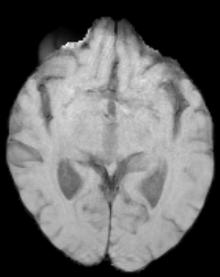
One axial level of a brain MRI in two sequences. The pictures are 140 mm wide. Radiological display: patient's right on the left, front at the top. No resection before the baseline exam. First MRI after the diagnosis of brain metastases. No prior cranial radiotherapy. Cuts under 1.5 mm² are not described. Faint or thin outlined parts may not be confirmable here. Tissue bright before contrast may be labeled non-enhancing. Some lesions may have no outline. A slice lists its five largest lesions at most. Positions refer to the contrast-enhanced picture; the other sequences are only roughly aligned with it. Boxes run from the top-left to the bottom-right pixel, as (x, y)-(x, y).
Pre-contrast T1-weighted image.
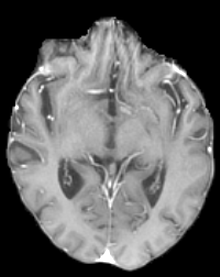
Contrast-enhanced T1-weighted image.
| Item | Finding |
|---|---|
| Lesion 1 | lesion in the left cerebral hemisphere, 9 × 4 mm, faint; box (119, 107)-(131, 114) |